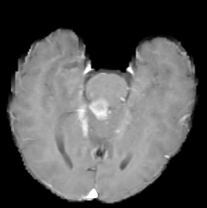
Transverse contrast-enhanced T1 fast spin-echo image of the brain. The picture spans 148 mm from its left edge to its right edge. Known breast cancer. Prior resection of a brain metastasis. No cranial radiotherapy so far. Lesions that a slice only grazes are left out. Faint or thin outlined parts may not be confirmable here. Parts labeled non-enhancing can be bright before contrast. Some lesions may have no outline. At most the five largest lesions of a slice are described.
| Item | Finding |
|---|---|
| Lesion 1 | enhancing tissue at the cavity margin in the brainstem, 16 × 15 mm, rim-enhancing |